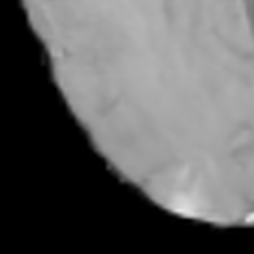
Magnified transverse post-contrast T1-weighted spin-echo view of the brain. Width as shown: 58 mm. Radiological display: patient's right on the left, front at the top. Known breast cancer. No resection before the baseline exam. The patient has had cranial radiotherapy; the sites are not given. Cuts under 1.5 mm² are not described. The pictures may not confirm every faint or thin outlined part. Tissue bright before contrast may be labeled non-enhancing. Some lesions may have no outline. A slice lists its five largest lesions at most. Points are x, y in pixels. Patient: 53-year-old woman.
- In the right occipital lobe there is a faint lesion, 8 × 6 mm. Position: (187, 207).